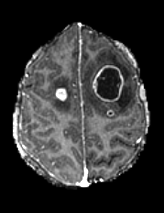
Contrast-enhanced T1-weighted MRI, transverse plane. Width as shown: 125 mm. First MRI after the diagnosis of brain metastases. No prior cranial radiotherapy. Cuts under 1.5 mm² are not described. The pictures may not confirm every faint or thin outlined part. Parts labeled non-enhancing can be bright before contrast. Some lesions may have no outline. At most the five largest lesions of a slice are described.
- Three lesions are outlined on this slice.
- A metastasis in the right frontal lobe measures 12 × 10 mm.
- A largely non-enhancing metastasis in the left frontal lobe measures 29 × 24 mm. A rim of enhancement surrounds a non-enhancing core.
- There is an enhancing lesion in the left frontoparietal region, measuring 6 × 5 mm.